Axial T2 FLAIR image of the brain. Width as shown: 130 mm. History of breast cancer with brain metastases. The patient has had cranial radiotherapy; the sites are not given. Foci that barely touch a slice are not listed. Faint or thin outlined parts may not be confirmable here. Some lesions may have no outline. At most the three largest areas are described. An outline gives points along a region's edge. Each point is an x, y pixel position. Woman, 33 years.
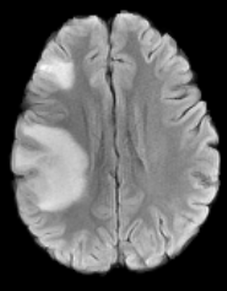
Findings: Bright signal of 55 × 41 mm, edema or treatment change, lies around a 14 × 11 mm lesion in the right frontoparietal region. Extent of the bright signal: outline (17, 123) (65, 128) (87, 152) (87, 188) (65, 210) (39, 210) (33, 195) (21, 187) (31, 173) (12, 172) (15, 143) (34, 147) (17, 131), with a gap at outline (37, 152) (49, 152) (53, 157) (49, 169) (37, 169) (30, 164) (31, 156). Bright signal of 23 × 18 mm, edema or treatment change, lies around an 11 × 8 mm lesion in the right frontal lobe. Extent of the bright signal: outline (47, 56) (56, 56) (73, 62) (75, 79) (74, 85) (70, 89) (63, 90) (49, 80) (40, 77) (38, 71) (44, 75) (51, 75) (56, 72) (48, 63) (43, 61).
Impression: Perilesional edema.